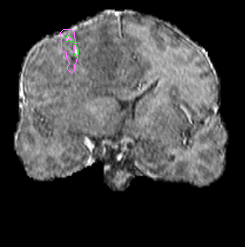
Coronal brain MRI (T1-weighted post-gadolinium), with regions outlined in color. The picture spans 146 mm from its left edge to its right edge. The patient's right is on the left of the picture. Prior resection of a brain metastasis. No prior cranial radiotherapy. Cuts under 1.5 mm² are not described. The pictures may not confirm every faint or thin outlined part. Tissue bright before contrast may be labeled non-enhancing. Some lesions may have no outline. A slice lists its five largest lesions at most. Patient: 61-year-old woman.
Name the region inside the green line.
Enhancing tissue at the cavity margin in the right frontal lobe measures 13 × 5 mm in two parts.
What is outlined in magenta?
There is a surgical cavity in the right frontal lobe, 26 × 9 mm on this slice.